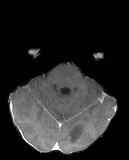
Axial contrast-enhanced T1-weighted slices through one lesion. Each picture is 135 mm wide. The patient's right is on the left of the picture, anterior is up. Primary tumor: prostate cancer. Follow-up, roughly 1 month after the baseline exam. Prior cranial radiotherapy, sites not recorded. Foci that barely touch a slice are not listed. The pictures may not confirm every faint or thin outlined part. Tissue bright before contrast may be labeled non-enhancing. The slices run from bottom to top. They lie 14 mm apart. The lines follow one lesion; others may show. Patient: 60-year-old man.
Slice 1: the lesion has no outline here.
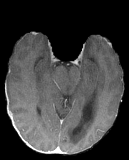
Slice 2: 85 mm long and up to 5 mm thick.
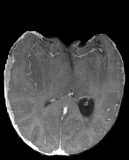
Slice 3: 130 mm from end to end in two parts.
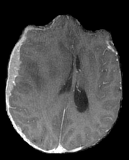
Slice 4: 133 mm long and up to 12 mm thick.
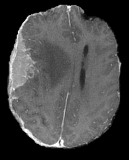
Slice 5: 149 mm from end to end in three parts, with a part labeled non-enhancing.
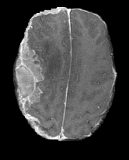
Slice 6: 139 mm from end to end in two parts, with a part labeled non-enhancing.
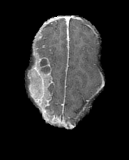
Slice 7: 112 mm long and up to 23 mm thick.
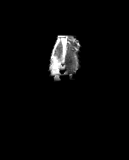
Slice 8: 44 mm from end to end in five parts.
There is a plaque-like enhancing deposit over the right cerebral hemisphere. It extends over 149 mm in the axial plane and 99 mm in height; volume 89 mL. The part labeled non-enhancing makes up 17% of its volume.